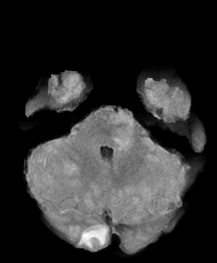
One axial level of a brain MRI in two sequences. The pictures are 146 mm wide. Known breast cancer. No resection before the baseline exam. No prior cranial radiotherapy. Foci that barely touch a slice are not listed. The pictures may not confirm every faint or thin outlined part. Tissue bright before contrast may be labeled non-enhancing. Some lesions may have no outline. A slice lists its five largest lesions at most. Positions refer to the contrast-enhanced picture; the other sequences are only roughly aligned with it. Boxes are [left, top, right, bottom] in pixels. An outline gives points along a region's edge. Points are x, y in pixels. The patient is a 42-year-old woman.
FLAIR image.
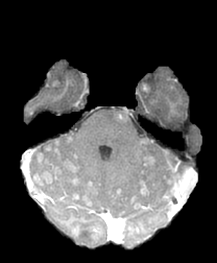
Post-contrast T1-weighted image.
- A poorly enhancing lesion, 56 × 29 mm in five parts, lies in the right cerebellar hemisphere. Edema of 5 × 3 mm is outlined next to it on this slice. Position: largest parts at outline 45,159 55,167 59,167 59,169 62,171 62,175 58,175 58,173 58,179 53,181 52,183 54,185 54,191 50,192 47,189 50,188 50,185 47,185 46,183 45,188 40,189 40,187 33,182 33,176 36,173 40,175 45,170 50,172 54,178 54,177 54,171 52,170 52,166 47,163 45,164 and box [65, 161, 79, 173] and outline 89,181 96,185 95,187 98,189 97,191 98,195 96,196 95,194 92,194 91,192 90,192 87,195 90,198 92,198 91,200 93,202 96,200 100,201 103,209 98,207 96,204 94,204 92,207 87,207 80,199 72,202 67,201 70,198 69,196 71,196 74,192 81,197 85,193 85,191 88,190 87,183.
- There is a faint lesion near the tentorium on the right, measuring 14 × 5 mm in two parts. There is no edema around it at this level. In the picture: parts at box [54, 140, 60, 146] and box [54, 147, 61, 161].
- There is an enhancing nodule near the tentorium on the right, measuring 8 × 6 mm. Bright T2/FLAIR signal (edema) of 22 × 15 mm surrounds it. Position: box [72, 225, 80, 237].
- A faint lesion in the left cerebellar hemisphere measures 42 × 33 mm in eight parts. Position: largest parts at box [108, 188, 123, 205] and box [129, 195, 141, 210] and box [139, 180, 149, 196].
- A poorly enhancing lesion, 10 × 7 mm, lies in the left side of the brainstem. In the picture: box [114, 113, 128, 123].